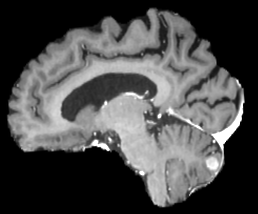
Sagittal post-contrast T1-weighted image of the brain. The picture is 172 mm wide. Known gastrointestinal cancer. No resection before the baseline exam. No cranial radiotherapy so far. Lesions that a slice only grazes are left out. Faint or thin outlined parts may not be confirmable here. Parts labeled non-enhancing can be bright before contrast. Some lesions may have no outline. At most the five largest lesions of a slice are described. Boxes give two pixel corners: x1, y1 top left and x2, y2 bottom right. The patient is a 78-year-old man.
Findings: There is an enhancing lesion in the right cerebellar hemisphere, measuring 12 × 11 mm. Location in the picture: box x1=205 y1=157 x2=221 y2=173.
Impression: Enhancing nodule in the right cerebellar hemisphere.